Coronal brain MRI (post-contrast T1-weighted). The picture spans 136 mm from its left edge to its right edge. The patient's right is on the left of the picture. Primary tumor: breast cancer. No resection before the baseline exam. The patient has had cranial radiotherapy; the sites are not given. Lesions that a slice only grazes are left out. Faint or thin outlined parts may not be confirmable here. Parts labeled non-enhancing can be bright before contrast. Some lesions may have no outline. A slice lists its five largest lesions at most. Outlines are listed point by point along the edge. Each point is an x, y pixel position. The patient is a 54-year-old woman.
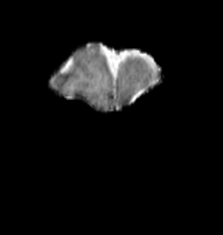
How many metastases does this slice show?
Two: 13 mm long and up to 4 mm thick over the right frontal region and 32 mm from end to end in three parts over the left cerebral hemisphere.
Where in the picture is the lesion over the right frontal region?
Outline 70,59 74,59 74,66 68,71 67,74 60,75 60,70 64,68.